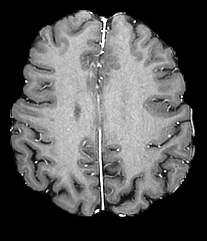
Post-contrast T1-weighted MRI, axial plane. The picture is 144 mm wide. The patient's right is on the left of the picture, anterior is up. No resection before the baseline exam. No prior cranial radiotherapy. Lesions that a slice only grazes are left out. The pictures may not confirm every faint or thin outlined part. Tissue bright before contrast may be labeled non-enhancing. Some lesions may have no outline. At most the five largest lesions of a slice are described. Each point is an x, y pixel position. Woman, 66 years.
A metastasis, 3 mm, lies in the left frontoparietal region. In the picture: (169, 135).